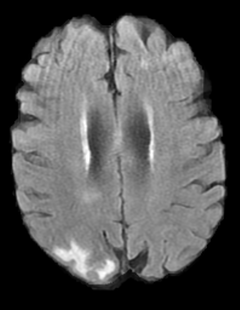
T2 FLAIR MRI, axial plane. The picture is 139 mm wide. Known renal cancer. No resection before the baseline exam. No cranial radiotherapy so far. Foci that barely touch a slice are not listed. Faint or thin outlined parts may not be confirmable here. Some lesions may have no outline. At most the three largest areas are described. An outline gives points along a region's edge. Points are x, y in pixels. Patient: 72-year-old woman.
Bright signal of 26 × 18 mm, in keeping with edema, lies around a 14 × 7 mm lesion in the right parieto-occipital region. Extent of the bright signal: outline 72,238 83,248 91,251 91,256 86,260 89,268 86,278 79,276 69,263 61,261 53,254 55,244 59,248 68,248. A further patch of bright signal, 16 × 11 mm, borders the same lesion. Extent of the bright signal: outline 105,259 111,259 116,264 116,270 105,281 95,281 96,276 94,274 94,268 98,261 103,261. Edema of 10 × 8 mm is seen at this level, with no outlined lesion in it. Extent of the bright signal: outline 84,191 91,193 95,192 99,197 92,200 90,203 85,203 83,201.